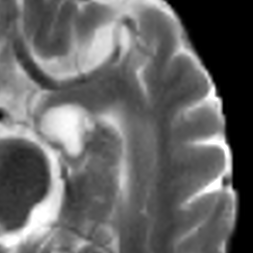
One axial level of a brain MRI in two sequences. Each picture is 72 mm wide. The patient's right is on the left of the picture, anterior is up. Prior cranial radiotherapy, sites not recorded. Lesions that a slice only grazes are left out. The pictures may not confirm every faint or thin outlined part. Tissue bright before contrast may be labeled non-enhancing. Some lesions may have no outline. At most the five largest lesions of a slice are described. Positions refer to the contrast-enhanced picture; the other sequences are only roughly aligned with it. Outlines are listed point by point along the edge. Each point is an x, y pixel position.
T2-weighted image.
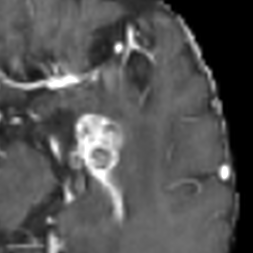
Post-contrast T1-weighted image.
An enhancing mass in the left cerebral hemisphere measures 20 × 16 mm. Its center does not enhance. T2/FLAIR-bright signal around it, in keeping with edema, spans 39 × 24 mm. In the picture: outline (86, 114) (111, 117) (121, 126) (126, 140) (119, 166) (104, 183) (89, 176) (82, 161) (71, 156) (75, 149) (75, 123).